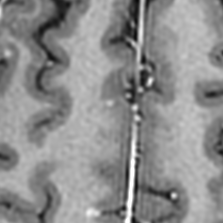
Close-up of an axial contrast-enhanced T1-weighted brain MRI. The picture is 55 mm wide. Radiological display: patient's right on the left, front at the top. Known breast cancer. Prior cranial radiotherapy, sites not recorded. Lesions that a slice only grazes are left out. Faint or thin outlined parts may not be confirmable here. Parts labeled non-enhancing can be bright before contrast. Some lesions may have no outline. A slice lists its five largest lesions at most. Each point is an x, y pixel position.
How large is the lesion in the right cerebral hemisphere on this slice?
About 4 mm.
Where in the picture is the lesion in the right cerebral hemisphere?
(90, 213).
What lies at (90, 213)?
A metastasis, 4 mm, lies in the right cerebral hemisphere.